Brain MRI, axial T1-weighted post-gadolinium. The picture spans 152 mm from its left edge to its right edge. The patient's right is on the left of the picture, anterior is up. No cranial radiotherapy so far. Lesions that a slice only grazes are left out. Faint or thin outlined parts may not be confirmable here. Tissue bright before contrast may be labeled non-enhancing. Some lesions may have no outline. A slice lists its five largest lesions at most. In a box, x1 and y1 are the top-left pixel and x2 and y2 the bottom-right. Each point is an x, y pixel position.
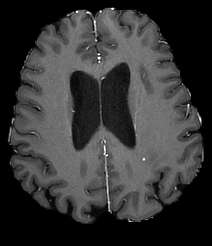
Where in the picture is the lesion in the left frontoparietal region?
Box x1=142 y1=158 x2=145 y2=161.
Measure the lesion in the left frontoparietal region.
About 3 mm.